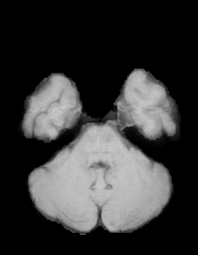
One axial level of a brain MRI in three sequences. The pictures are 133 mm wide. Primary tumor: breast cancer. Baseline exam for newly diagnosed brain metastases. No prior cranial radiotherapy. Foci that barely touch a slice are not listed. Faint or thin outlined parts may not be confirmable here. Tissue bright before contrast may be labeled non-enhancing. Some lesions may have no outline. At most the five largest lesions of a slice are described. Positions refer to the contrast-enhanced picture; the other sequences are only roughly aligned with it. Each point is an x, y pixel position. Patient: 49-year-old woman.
Unenhanced T1-weighted image.
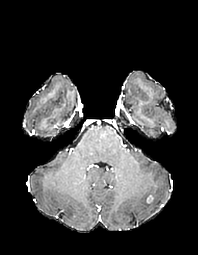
Post-contrast T1-weighted image.
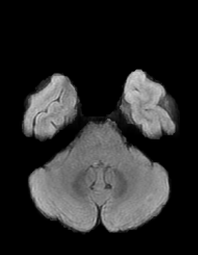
FLAIR image.
Two metastases lie at this level. There is a lesion in the brainstem, measuring 4 mm. It barely stands out from the surrounding brain here. No surrounding edema is seen on this slice. Location in the picture: (102, 135). In the left cerebellar hemisphere there is a metastasis, 7 × 5 mm. In the picture: (150, 198).